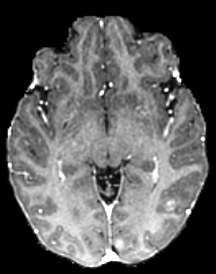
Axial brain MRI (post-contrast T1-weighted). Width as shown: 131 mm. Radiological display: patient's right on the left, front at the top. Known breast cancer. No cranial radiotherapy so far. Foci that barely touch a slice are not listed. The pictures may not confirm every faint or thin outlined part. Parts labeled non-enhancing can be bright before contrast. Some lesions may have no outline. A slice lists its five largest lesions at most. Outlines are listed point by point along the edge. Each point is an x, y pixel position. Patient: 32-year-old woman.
{"lesions on this slice": 2, "lesion 1": "enhancing metastasis in the paramedian occipital region, 7 × 6 mm; outline (117, 239) (124, 241) (124, 247) (119, 250) (115, 247)", "lesion 2": "enhancing lesion in the left temporo-occipital region, 8 × 6 mm; outline (169, 200) (174, 200) (173, 211) (166, 211) (166, 203)"}